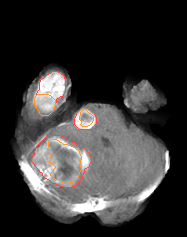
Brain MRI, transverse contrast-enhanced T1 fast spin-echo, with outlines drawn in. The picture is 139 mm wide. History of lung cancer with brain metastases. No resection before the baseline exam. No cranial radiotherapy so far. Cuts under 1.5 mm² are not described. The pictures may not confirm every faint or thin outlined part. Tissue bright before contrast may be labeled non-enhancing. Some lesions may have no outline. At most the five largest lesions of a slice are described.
Red: tumor; orange: part labeled non-enhancing.
- Three lesions are outlined on this slice.
- In the right posterior fossa there is a ring-enhancing lesion, 44 × 38 mm. A rim of enhancement surrounds a non-enhancing core.
- A metastasis, 34 × 20 mm, lies in the right temporal lobe. It has a part labeled non-enhancing.
- An enhancing lesion in the right side of the brainstem measures 17 × 16 mm. It is ring-enhancing.